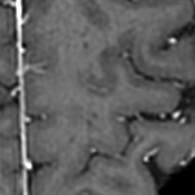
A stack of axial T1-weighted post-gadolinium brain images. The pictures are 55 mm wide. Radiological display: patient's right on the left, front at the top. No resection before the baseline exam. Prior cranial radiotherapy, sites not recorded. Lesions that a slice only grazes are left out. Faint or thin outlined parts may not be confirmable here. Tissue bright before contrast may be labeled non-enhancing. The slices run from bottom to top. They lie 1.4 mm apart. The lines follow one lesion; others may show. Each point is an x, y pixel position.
Slice 1: the lesion has no outline here.
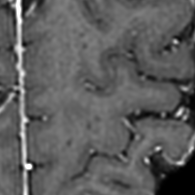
Slice 2: the lesion has no outline here.
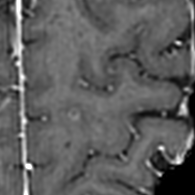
Slice 3: 4 mm, faint, (73, 114).
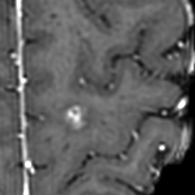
Slice 4: 8 × 7 mm, (75, 117).
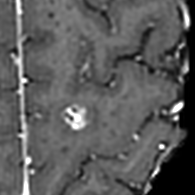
Slice 5: 9 × 8 mm, (74, 115).
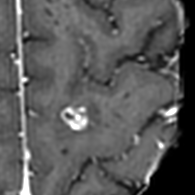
Slice 6: 9 × 8 mm, (74, 116).
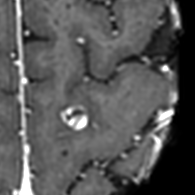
Slice 7: 9 × 8 mm, with a non-enhancing core, (74, 116).
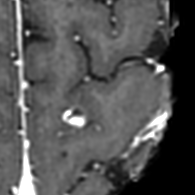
Slice 8: 8 × 6 mm, (72, 116).
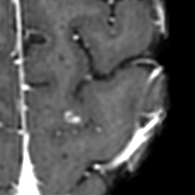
Slice 9: 4 mm, (72, 118).
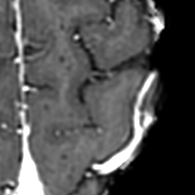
Slice 10: the lesion has no outline here.
- The images show a metastasis in the left frontoparietal region.
- Overall size: 9 × 8 mm axially, 11 mm craniocaudally; volume 0.31 mL.
- The non-enhancing core makes up 9% of its volume.